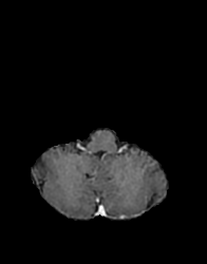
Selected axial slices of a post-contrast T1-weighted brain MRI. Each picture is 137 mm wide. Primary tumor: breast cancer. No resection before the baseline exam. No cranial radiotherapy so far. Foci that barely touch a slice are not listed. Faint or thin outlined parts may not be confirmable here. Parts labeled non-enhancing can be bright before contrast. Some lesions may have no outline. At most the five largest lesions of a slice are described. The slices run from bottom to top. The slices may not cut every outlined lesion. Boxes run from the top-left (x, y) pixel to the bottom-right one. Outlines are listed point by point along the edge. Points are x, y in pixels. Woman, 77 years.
Slice 1: No metastasis recorded here.
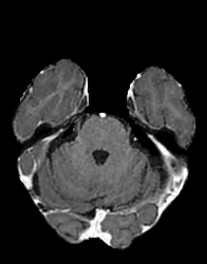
Slice 2: No metastasis is outlined at this level.
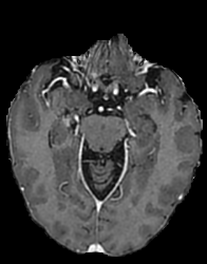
Slice 3: No lesion marked on this slice.
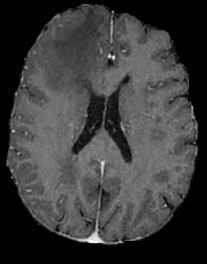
Slice 4: No lesion marked on this slice.
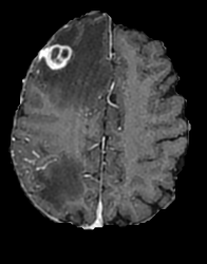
Slice 5: Enhancing lesion in the right frontal lobe, 21 × 18 mm, outline 53,44 68,45 73,50 71,60 61,70 51,70 44,62 44,50.
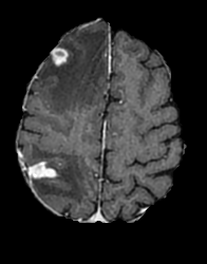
Slice 6: Metastatic lesion in the right parietal lobe, 20 × 14 mm, outline 44,160 49,167 57,171 58,177 53,180 36,180 30,175 30,166; metastasis in the right frontal lobe, 13 × 13 mm, outline 55,47 62,47 69,51 69,59 62,66 54,65 51,59 51,51.
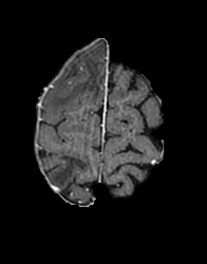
Slice 7: Enhancing metastasis in the left frontoparietal region, 4 mm, box (151, 160) to (155, 164).
Three metastases are outlined on this exam, with a total volume of 4.6 mL. The largest by volume, 21 × 18 mm, is in the right frontal lobe.